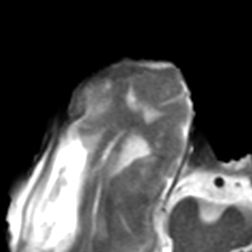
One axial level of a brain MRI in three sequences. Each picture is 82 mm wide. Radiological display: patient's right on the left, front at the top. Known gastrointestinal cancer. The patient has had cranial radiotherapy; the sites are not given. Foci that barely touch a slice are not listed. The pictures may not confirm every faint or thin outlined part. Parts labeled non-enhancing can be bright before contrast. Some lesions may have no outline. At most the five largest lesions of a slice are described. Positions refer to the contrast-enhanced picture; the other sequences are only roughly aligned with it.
T2-weighted image.
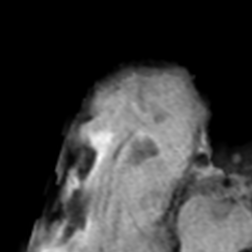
FLAIR image.
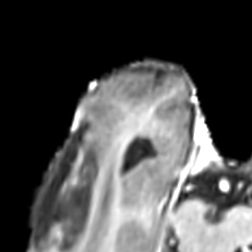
T1-weighted post-gadolinium image.
- Postoperative cavity in the right temporal lobe, 34 × 12 mm. T2/FLAIR-bright signal of 14 × 8 mm, edema or treatment change, borders it.
- Enhancement along the surgical cavity in the right temporal lobe measures 12 mm long and up to 3 mm thick.